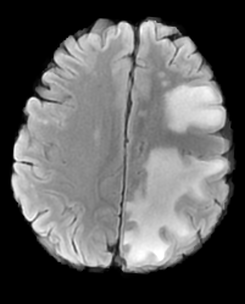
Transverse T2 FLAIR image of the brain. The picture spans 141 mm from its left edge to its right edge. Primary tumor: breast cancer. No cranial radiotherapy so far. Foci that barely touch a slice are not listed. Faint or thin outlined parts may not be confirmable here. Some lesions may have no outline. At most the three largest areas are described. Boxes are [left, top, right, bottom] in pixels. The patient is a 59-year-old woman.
{"edema 1": "82 × 53 mm; box [123, 147, 227, 266]", "edema 2": "38 × 32 mm; box [165, 84, 225, 132]"}